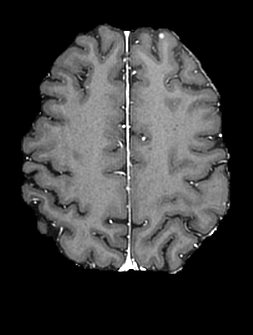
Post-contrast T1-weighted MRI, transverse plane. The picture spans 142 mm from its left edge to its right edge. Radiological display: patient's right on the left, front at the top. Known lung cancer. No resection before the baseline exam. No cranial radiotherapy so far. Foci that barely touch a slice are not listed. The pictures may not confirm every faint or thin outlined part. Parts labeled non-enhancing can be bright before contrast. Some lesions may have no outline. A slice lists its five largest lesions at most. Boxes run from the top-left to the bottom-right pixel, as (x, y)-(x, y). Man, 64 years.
Four metastases lie at this level. An enhancing nodule in the right frontal lobe measures 2 mm. In the picture: box (86, 86)-(89, 88). An enhancing lesion, 3 mm, lies in the left frontal lobe. In the picture: box (159, 33)-(164, 38). An enhancing metastasis, 2 mm, lies in the left frontoparietal region. In the picture: box (195, 183)-(198, 186). There is an enhancing metastasis in the left parietal lobe, measuring 2 mm. In the picture: box (223, 202)-(226, 205).